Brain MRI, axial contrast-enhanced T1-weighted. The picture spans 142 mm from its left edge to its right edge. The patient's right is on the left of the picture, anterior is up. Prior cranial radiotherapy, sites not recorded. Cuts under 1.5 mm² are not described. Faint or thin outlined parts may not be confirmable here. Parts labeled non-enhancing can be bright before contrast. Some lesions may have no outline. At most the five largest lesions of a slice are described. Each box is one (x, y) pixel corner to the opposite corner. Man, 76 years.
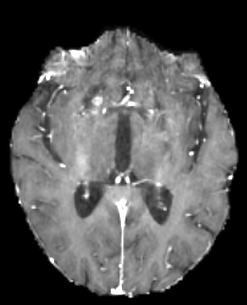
In the right cerebral hemisphere there is an enhancing nodule, 8 × 7 mm. In the picture: box (90, 95) to (102, 106).